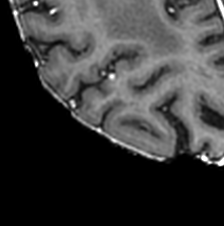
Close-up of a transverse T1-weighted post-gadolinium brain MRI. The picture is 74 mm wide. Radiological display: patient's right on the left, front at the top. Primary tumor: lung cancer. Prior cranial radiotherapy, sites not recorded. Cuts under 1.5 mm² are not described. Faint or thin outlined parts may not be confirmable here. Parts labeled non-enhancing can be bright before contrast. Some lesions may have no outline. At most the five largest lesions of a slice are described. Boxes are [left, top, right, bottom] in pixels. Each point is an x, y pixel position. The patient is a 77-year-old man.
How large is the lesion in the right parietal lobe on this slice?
About 3 mm.
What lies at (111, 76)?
An enhancing metastasis in the right parietal lobe measures 3 mm.